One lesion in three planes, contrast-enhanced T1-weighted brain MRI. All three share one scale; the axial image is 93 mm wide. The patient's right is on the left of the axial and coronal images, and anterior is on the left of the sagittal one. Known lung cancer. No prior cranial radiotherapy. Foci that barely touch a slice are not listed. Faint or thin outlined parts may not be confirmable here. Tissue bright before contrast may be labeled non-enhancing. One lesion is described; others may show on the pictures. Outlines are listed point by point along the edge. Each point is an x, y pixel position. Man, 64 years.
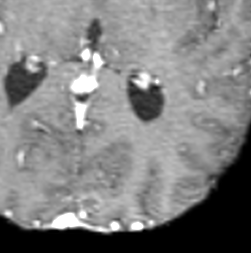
Axial: 10 × 10 mm, faint, outline 91,190 95,190 105,200 105,205 96,209 93,213 82,215 81,205 78,201 81,194 88,194.
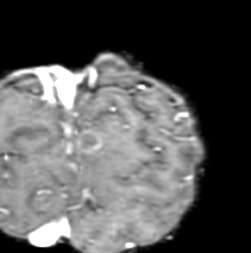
Coronal: 11 × 10 mm, faint, outline 83,130 99,133 105,140 105,144 94,154 86,154 77,148 77,140 83,139 83,136 88,135 84,134.
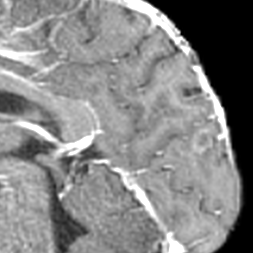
Sagittal: 10 × 8 mm, faint, outline 202,130 209,130 208,134 204,134 213,136 213,142 201,154 194,150 194,146 190,140.
Findings: There is a ring-enhancing metastasis in the left occipital lobe. It measures 10 × 10 mm in the axial plane and 10 mm in total height, with a volume of 0.28 mL. About 34% of the lesion does not enhance.